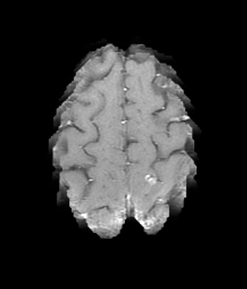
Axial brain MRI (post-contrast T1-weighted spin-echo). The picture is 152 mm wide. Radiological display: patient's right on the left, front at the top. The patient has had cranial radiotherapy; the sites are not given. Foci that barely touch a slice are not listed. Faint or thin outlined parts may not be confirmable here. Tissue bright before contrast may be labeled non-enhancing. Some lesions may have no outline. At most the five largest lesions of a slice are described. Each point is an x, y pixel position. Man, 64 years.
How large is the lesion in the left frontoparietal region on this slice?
About 6 × 4 mm.
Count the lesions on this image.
One: 6 × 4 mm in the left frontoparietal region.